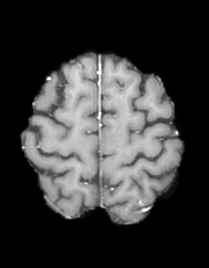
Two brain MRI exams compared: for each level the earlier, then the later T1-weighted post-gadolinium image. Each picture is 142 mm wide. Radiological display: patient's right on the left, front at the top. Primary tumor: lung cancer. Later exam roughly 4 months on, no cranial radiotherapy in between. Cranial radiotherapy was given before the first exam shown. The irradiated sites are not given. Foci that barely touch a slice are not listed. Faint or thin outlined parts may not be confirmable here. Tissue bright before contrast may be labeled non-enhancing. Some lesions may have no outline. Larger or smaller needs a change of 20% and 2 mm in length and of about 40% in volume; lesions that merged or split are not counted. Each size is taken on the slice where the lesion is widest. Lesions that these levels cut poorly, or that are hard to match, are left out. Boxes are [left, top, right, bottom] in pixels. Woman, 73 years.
Level 1, earlier: lesion in the left parietal lobe, 6 mm, box [138, 199, 143, 206].
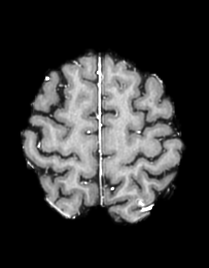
Level 1, later: the lesion in the left parietal lobe is larger: 8 mm, previously 6 mm, box [135, 198, 145, 207].
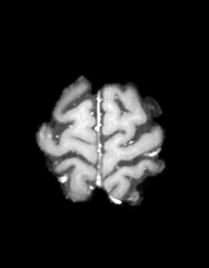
Level 2, earlier: lesion in the right frontal region, 4 mm, box [46, 134, 51, 139].
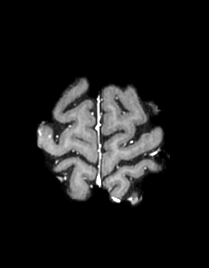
Level 2, later: the lesion in the right frontal region measures 4 mm, previously 4 mm (volume 0.02 to 0.02 mL), box [47, 134, 52, 139].
- Among the lesions described: one larger.